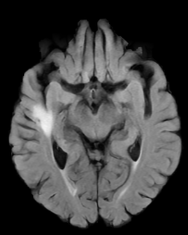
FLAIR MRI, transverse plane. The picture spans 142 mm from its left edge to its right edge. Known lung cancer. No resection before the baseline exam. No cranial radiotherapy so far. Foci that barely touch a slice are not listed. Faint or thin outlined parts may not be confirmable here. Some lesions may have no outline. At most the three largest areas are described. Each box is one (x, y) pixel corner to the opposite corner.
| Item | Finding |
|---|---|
| Edema 1 | 26 × 15 mm in the right temporal lobe; box (32, 105) to (54, 136) |